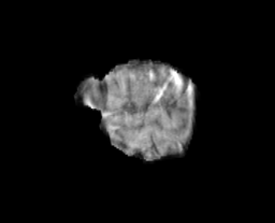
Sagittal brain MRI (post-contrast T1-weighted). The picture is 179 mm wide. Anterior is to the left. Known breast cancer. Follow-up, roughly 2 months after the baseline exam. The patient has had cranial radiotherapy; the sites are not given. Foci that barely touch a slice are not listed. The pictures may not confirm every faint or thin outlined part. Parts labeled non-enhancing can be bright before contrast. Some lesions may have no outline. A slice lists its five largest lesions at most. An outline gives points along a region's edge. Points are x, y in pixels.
Postoperative cavity in the right frontoparietal region, 18 × 10 mm. Position: outline 141,64 150,65 149,71 151,77 149,79 142,79 139,73 125,73 125,68 127,65.